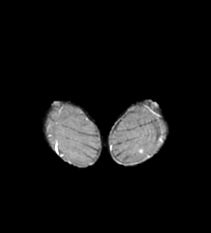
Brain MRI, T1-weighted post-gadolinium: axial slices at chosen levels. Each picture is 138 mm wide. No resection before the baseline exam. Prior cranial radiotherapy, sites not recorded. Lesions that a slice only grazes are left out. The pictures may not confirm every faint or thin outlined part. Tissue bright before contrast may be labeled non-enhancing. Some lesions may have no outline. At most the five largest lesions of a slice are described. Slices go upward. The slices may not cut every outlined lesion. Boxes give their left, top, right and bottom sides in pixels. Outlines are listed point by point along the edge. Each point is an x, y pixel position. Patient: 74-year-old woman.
Slice 1: Enhancing nodule in the left cerebellar hemisphere, 4 mm, box left=138, top=149, right=144, bottom=154.
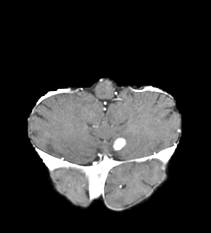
Slice 2: Metastasis in the left cerebellar hemisphere, 11 × 9 mm, outline (119, 137) (126, 139) (126, 145) (122, 151) (115, 151) (112, 144).
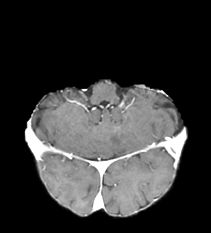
Slice 3: No metastasis is outlined at this level.
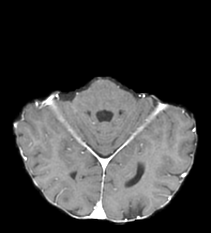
Slice 4: No lesion marked on this slice.
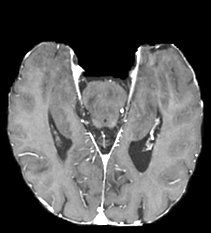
Slice 5: No metastasis recorded here.
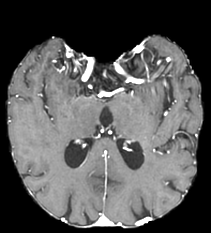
Slice 6: No metastasis recorded here.
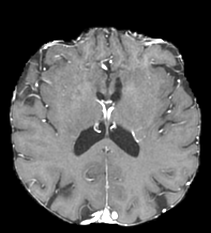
Slice 7: No metastasis recorded here.
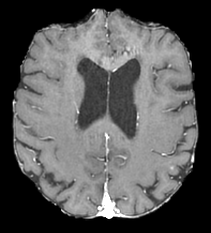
Slice 8: Lesion in the left parietal lobe, 4 mm, box left=168, top=166, right=174, bottom=171.
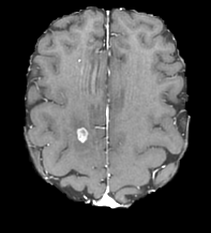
Slice 9: Enhancing nodule in the right frontal lobe, 12 × 9 mm, outline (83, 126) (89, 132) (84, 144) (77, 139) (76, 133) (77, 129).
The exam shows four outlined metastases, 1.0 mL in all. The largest by volume lies in the left cerebellar hemisphere and measures 11 × 9 mm. Two lie above the tentorium and two below it.